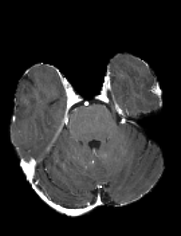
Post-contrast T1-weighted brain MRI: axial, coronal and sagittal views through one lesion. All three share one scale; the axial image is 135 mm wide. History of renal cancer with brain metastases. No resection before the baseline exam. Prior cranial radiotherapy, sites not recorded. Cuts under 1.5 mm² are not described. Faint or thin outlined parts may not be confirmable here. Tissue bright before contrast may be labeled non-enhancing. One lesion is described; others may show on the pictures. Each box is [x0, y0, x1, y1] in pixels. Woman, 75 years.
Axial: 16 × 8 mm, box [151, 78, 161, 98].
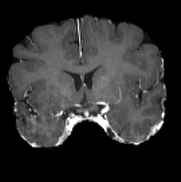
Coronal: 14 × 6 mm, box [149, 122, 163, 135].
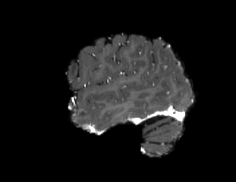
Sagittal: 15 × 8 mm, box [78, 123, 98, 134].
There is a plaque-like enhancing deposit over the left temporal region. It extends over 16 mm in the axial plane and 10 mm in height; volume 0.48 mL.